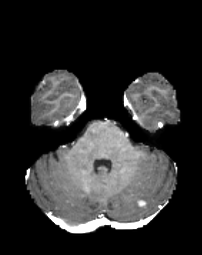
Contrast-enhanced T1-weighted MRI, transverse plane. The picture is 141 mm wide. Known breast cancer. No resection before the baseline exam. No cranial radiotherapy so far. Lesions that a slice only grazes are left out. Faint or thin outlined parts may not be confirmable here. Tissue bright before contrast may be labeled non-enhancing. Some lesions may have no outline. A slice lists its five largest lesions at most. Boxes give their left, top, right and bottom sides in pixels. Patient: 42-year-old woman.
Findings: An enhancing nodule, 8 × 6 mm, lies in the left cerebellar hemisphere. Position: box left=137, top=200, right=147, bottom=207.
Impression: Enhancing lesion in the left cerebellar hemisphere.